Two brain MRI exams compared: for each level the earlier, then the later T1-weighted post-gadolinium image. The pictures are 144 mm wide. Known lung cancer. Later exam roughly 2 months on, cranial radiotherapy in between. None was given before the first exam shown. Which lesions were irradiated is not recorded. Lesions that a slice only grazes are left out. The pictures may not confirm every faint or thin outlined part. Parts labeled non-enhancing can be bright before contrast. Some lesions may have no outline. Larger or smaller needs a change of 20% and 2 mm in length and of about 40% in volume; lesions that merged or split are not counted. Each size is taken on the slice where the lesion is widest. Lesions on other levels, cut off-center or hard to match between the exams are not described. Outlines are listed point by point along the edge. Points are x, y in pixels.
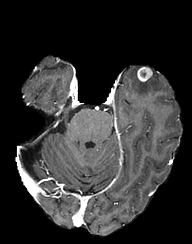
Level 1, earlier: lesion in the left temporal lobe, 13 mm, outline (143, 66) (151, 68) (154, 74) (146, 82) (141, 82) (138, 79) (138, 69).
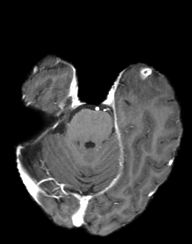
Level 1, later: the lesion in the left temporal lobe measures 12 mm against 13 mm before (volume 0.76 to 0.39 mL), outline (142, 67) (151, 67) (153, 70) (151, 76) (143, 81) (140, 74).
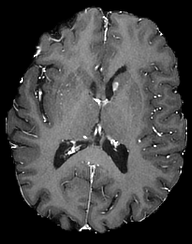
Level 2, earlier: lesion in the left deep gray matter, 8 mm, outline (115, 81) (119, 82) (119, 88) (113, 91) (112, 84).
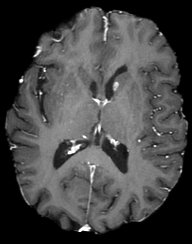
Level 2, later: the lesion in the left deep gray matter measures about the same, 8 mm, outline (115, 81) (118, 81) (120, 83) (120, 87) (116, 91) (116, 92) (114, 91) (113, 91) (113, 83).
Outlined metastases on the whole exam: two earlier, two now. Their total volume went from 0.88 to 0.50 mL. Among the lesions described: one stable.